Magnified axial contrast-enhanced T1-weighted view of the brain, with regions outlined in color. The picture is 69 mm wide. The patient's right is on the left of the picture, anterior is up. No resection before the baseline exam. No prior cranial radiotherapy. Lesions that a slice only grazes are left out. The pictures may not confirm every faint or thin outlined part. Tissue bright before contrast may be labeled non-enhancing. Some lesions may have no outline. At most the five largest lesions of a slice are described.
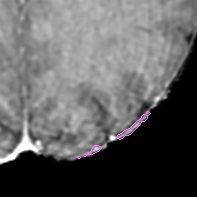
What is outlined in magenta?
Over the left parieto-occipital region there is a thin, surface-based enhancing metastasis, 4 mm. There is a sheet-like enhancing lesion over the left parieto-occipital region, measuring 14 mm long and up to 2 mm thick.